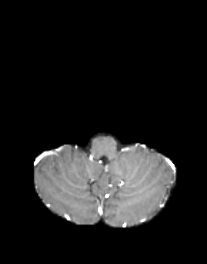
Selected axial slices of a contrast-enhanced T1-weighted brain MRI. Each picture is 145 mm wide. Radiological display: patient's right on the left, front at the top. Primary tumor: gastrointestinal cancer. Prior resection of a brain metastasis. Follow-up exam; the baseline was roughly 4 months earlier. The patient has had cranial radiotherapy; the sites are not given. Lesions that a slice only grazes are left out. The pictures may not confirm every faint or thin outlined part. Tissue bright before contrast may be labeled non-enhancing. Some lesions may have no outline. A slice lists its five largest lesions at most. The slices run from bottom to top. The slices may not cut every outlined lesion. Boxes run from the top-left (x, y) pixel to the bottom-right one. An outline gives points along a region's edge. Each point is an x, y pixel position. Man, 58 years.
Slice 1: No metastasis is outlined at this level.
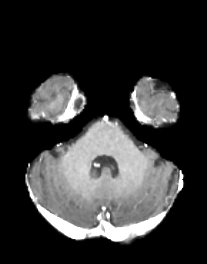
Slice 2: No metastasis is outlined at this level.
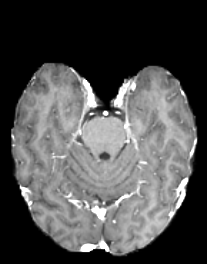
Slice 3: No lesion marked on this slice.
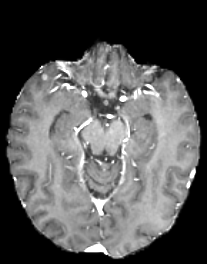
Slice 4: Enhancing metastasis in the right temporal lobe, 6 × 6 mm, outline 43,72 48,74 47,80 40,79.
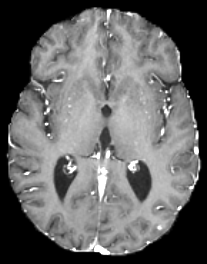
Slice 5: Metastasis in the left parieto-occipital region, 5 × 5 mm, outline 158,224 161,224 163,226 163,230 157,230.
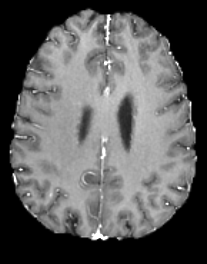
Slice 6: No metastasis recorded here.
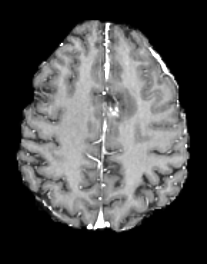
Slice 7: Enhancing tissue at the cavity margin in the left cerebral hemisphere, 15 mm long and up to 6 mm thick, outline 113,96 115,98 117,99 118,102 118,109 120,110 118,113 120,114 120,116 118,117 108,117 107,116 107,112 109,113 110,112 110,111 108,110 108,107 110,106 113,107 115,105 115,101 113,99; surgical cavity in the paramedian frontal region, 11 × 7 mm; outline 107,93 111,96 113,96 113,98 115,100 114,107 110,106 107,107.
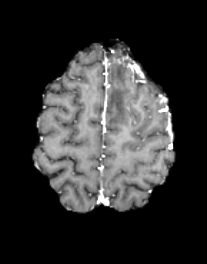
Slice 8: No lesion marked on this slice.
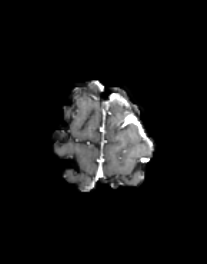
Slice 9: Poorly enhancing lesion in the right frontal lobe, 4 mm, box (88, 144) to (93, 149).
- Number of metastases: three; total tumor volume 0.13 mL.
- The largest by volume, 6 × 6 mm, is in the right temporal lobe.
- Surgical cavity in the paramedian frontal region, 13 × 6 mm, with 0.32 mL of enhancing tissue at its margin.